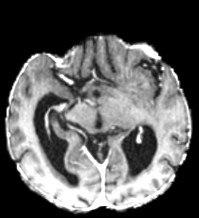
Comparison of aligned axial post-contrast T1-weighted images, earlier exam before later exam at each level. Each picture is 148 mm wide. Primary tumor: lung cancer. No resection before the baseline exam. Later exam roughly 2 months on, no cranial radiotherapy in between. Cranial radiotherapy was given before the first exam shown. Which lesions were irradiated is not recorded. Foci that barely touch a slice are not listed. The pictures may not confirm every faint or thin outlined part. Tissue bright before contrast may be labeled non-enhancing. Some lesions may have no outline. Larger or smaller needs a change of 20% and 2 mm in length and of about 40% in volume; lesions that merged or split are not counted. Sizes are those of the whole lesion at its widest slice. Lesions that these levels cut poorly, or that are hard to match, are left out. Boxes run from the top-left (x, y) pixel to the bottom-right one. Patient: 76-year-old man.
Level 1, earlier: lesion in the paramedian frontal region, 5 mm, box (98, 36) to (103, 41).
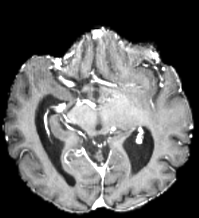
Level 1, later: the lesion in the paramedian frontal region increased from 5 to 11 mm (volume 0.02 to 0.18 mL), box (92, 29) to (102, 39).
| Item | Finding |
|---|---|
| Changes | one larger |